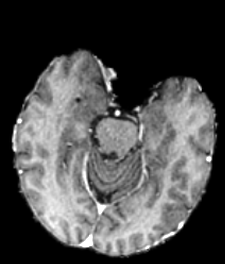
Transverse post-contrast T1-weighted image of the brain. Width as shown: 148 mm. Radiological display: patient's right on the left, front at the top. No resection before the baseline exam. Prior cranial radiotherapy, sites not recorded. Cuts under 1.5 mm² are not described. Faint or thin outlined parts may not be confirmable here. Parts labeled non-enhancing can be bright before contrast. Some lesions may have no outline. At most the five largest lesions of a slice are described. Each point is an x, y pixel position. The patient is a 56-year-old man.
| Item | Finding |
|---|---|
| Lesion 1 | plaque-like enhancing deposit over the right temporal region, 18 mm long and up to 3 mm thick; (14, 136) |